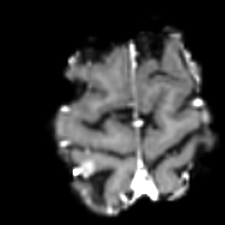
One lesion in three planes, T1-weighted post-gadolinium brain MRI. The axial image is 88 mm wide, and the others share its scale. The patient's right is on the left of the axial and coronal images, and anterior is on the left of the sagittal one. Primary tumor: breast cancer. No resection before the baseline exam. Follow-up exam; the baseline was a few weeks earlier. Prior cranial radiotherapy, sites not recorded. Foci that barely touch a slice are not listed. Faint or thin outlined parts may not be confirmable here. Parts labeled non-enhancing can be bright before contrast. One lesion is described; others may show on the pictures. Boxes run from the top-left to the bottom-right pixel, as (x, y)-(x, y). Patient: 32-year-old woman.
Axial: 8 × 7 mm, box (80, 159)-(98, 177).
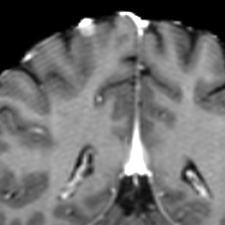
Coronal: 7 × 6 mm, box (80, 23)-(98, 37).
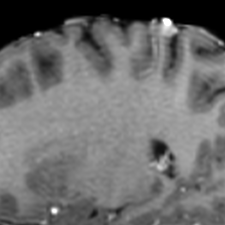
Sagittal: 8 × 6 mm, box (159, 23)-(177, 37).
There is an enhancing nodule in the right frontoparietal region. Overall size: 8 × 7 mm axially, 6 mm craniocaudally; volume 0.14 mL.